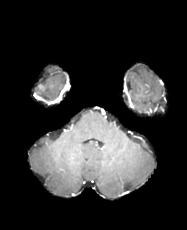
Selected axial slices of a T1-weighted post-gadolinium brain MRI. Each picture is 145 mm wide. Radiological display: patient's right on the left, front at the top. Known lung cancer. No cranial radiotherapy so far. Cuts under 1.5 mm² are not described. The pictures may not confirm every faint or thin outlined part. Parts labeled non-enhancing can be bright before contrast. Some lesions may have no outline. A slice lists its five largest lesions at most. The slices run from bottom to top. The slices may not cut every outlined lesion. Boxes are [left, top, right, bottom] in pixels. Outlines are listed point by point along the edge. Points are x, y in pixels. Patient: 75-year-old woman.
Slice 1: No metastasis recorded here.
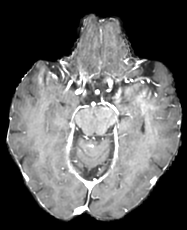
Slice 2: No metastasis recorded here.
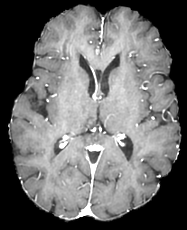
Slice 3: No lesion marked on this slice.
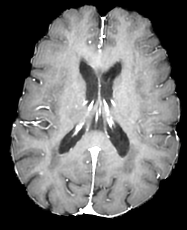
Slice 4: Lesion in the right parietal lobe, 4 mm, box [39, 172, 43, 175].
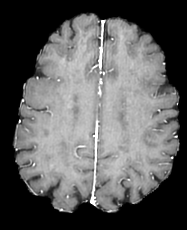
Slice 5: No metastasis recorded here.
One metastasis of 4 mm (0.02 mL) lies in the right parietal lobe.